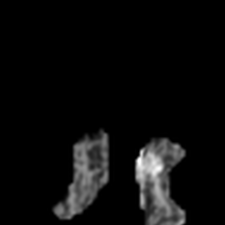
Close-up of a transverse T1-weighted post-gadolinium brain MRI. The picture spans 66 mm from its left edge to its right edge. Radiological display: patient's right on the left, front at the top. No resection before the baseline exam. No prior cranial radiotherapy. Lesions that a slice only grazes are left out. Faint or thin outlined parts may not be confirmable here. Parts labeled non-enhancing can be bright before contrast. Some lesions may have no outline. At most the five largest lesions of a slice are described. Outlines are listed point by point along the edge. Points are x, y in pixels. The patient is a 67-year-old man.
At the surface of the left frontal region there is an enhancing metastasis, 7 × 6 mm. Location in the picture: outline (149, 152) (154, 152) (164, 162) (164, 168) (156, 176) (146, 174) (142, 166) (143, 158).